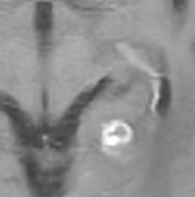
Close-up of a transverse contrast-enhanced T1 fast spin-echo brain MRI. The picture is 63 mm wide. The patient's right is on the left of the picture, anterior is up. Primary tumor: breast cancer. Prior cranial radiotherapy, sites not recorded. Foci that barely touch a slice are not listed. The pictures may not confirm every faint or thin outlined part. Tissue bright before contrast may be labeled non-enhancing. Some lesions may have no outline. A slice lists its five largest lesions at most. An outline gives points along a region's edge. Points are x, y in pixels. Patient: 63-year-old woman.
- Near the tentorium on the left there is a metastasis, 13 × 12 mm. It has a non-enhancing center. Position: outline (111, 117) (125, 117) (137, 131) (137, 140) (133, 143) (130, 154) (111, 154) (104, 151) (102, 131).